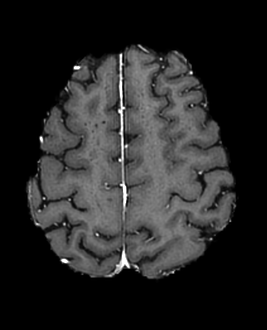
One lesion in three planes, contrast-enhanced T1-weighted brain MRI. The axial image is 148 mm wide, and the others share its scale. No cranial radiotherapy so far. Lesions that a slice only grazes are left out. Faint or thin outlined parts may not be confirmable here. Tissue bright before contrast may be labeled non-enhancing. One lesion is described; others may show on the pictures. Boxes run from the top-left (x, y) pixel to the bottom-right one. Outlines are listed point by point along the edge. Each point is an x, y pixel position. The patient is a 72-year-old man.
Axial: 9 × 2 mm, box (123, 186) to (127, 203).
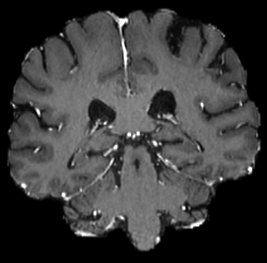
Coronal: 10 × 2 mm, outline 123,45 125,45 125,48 127,51 127,62 125,62 125,53 122,46.
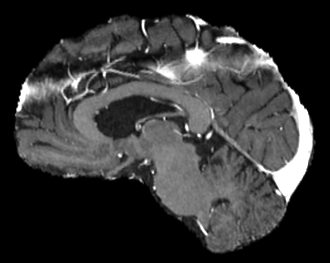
Sagittal: 11 × 7 mm, box (185, 49) to (204, 62).
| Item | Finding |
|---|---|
| Lesion | enhancing metastasis in the paramedian frontoparietal region |
| Size | 9 × 2 mm axial, 10 mm high, 0.10 mL |